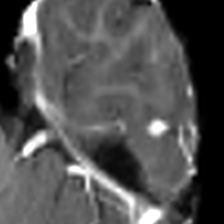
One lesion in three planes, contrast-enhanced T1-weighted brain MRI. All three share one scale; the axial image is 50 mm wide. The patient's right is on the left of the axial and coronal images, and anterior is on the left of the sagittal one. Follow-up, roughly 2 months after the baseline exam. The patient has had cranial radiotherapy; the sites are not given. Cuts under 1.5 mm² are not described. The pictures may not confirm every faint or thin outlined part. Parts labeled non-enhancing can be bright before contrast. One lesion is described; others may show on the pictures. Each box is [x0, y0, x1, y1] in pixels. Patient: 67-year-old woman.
Axial: 6 × 5 mm, box [148, 117, 170, 139].
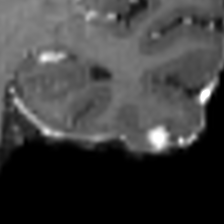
Coronal: 7 × 6 mm, box [148, 123, 170, 152].
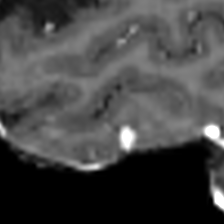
Sagittal: 7 × 5 mm, box [117, 123, 139, 152].
The images show an enhancing lesion in the left temporal lobe. It measures 6 × 5 mm in the axial plane and 6 mm in total height, with a volume of 0.07 mL.